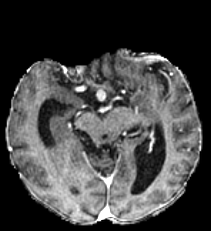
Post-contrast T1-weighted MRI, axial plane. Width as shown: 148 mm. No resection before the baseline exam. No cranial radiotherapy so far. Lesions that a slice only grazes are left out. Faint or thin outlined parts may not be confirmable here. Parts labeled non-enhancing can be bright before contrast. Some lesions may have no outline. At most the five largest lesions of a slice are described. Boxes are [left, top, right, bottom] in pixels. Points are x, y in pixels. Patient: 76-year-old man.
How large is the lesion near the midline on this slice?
About 8 × 7 mm.
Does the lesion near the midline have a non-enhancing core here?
No non-enhancing core is outlined in it.
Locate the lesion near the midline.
Box [97, 90, 107, 101].